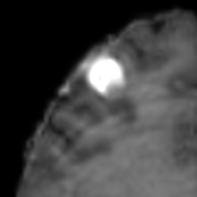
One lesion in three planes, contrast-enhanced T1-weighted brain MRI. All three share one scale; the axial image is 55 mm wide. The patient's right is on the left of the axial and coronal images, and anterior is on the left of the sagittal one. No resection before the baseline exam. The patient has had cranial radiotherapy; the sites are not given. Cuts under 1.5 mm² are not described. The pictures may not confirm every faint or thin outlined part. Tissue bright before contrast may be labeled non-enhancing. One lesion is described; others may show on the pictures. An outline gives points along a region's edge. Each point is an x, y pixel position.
Axial: 14 × 13 mm, outline (103, 49) (126, 67) (126, 88) (107, 99) (92, 91) (81, 75) (81, 65).
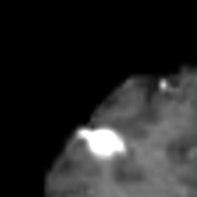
Coronal: 13 × 11 mm, outline (95, 126) (110, 126) (122, 133) (126, 139) (126, 155) (115, 161) (92, 161) (84, 134).
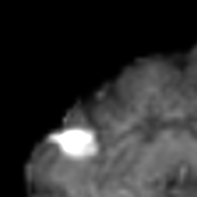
Sagittal: 15 × 11 mm, outline (67, 126) (83, 126) (87, 131) (96, 132) (101, 155) (95, 161) (65, 161) (64, 154) (49, 142).
- The images show a metastasis in the right frontal lobe.
- It measures 14 × 13 mm in the axial plane and 10 mm in total height, with a volume of 0.78 mL.